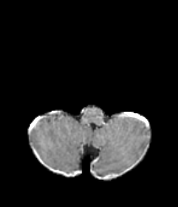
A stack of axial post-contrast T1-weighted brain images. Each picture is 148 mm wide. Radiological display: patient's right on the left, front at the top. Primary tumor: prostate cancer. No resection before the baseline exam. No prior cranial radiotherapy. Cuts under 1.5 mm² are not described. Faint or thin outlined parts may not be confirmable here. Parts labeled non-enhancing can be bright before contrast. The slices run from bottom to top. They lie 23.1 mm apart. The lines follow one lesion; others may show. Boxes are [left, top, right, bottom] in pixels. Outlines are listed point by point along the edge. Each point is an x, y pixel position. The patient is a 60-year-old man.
Slice 1: 98 mm from end to end in two parts, parts at outline 31,146 37,149 39,154 50,165 65,170 73,170 78,167 81,173 74,177 66,177 61,173 52,172 40,163 and (109, 177).
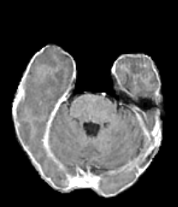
Slice 2: 136 mm from end to end in two parts, parts at outline 37,52 40,52 32,61 32,68 28,71 25,78 25,96 21,100 21,104 17,106 15,118 20,127 21,140 28,147 30,153 39,161 46,176 51,178 61,188 73,187 74,190 71,192 59,192 43,180 32,165 28,154 21,146 17,132 15,131 12,114 13,102 26,68 and outline 150,161 149,166 141,174 138,178 138,180 132,184 130,187 123,190 122,192 117,195 115,195 114,197 106,197 104,198 101,195 97,194 94,190 90,187 97,187 100,189 102,189 104,190 106,195 109,195 117,189 120,189 121,186 123,186 130,178 134,178 136,173 139,173 140,172 141,167 145,167 146,164.
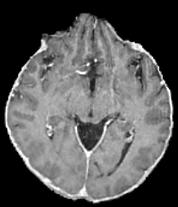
Slice 3: 146 mm from end to end in five parts, largest parts at (7, 118) and outline 161,157 161,160 153,168 152,172 146,178 146,180 138,188 123,195 122,197 111,200 101,201 100,203 93,203 92,201 87,200 87,198 113,197 114,195 120,194 124,190 128,190 130,187 134,186 138,182 138,180 144,174 144,170 147,167 151,167 152,164 and outline 163,80 165,80 167,87 170,89 172,93 173,127 172,128 172,136 169,141 169,146 167,147 163,155 164,151 167,135 170,134 169,129 170,128 169,125 170,114 169,109 167,108 167,104 170,101 169,92 165,89 163,85.
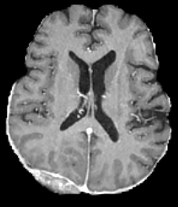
Slice 4: 139 mm from end to end in four parts, largest parts at outline 16,82 14,96 9,105 9,124 11,125 12,139 15,146 20,150 26,163 32,169 47,170 62,175 79,184 83,192 79,194 59,194 42,186 25,169 12,150 6,134 6,118 8,97 11,94 and outline 154,167 155,169 153,170 155,170 151,173 146,180 139,184 138,186 128,190 127,192 122,192 117,194 97,194 96,195 91,195 90,193 93,190 99,190 100,192 113,192 114,190 121,189 122,187 129,187 131,184 133,184 137,181 139,181 141,178 145,177 150,172 150,170 and (165, 150).
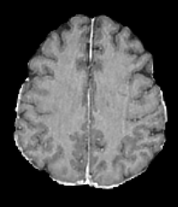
Slice 5: 128 mm from end to end in seven parts, largest parts at outline 14,136 17,136 18,145 20,148 24,150 24,152 26,155 28,156 28,158 31,160 31,163 32,164 37,164 37,169 35,169 25,159 25,157 24,156 22,156 21,155 20,151 18,150 18,148 15,146 and outline 25,82 23,90 23,97 21,98 20,112 17,114 15,112 15,107 17,106 19,89 and outline 49,175 54,175 56,178 59,178 61,181 61,180 72,181 74,185 73,186 63,186 62,184 59,184 56,181 53,181.
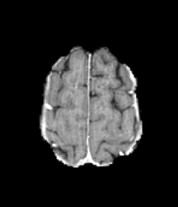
Slice 6: 89 mm from end to end in four parts, largest parts at outline 51,70 53,70 53,74 49,78 51,80 51,83 49,84 51,85 51,88 48,90 47,101 46,102 46,107 47,109 45,116 46,117 45,126 48,131 48,135 49,136 49,140 46,141 42,138 41,135 40,120 41,121 42,120 41,114 42,113 43,96 45,94 45,88 46,87 46,77 48,75 49,71 and box [48, 142, 58, 149] and box [56, 155, 68, 164].
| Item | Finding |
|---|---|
| Lesion | thin, surface-based enhancing metastasis on both sides of the midline |
| Size | 146 mm in the axial plane and 140 mm in height, 78 mL |